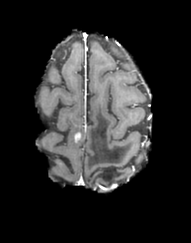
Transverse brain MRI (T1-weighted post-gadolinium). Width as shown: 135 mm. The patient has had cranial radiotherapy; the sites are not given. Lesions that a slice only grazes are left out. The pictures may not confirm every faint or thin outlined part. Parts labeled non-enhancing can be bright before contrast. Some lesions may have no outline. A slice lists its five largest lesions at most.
An enhancing nodule in the right frontal lobe measures 9 × 6 mm.